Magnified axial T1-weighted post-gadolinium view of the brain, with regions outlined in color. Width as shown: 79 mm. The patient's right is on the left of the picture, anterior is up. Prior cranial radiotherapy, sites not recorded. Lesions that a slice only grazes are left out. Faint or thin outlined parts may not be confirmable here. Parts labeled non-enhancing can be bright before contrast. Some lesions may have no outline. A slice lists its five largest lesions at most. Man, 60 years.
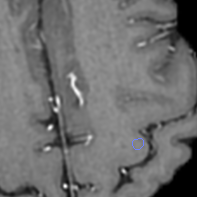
Blue: surgical cavity.
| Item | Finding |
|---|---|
| Cavity | in the left frontoparietal region, 5 mm |